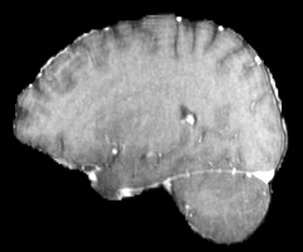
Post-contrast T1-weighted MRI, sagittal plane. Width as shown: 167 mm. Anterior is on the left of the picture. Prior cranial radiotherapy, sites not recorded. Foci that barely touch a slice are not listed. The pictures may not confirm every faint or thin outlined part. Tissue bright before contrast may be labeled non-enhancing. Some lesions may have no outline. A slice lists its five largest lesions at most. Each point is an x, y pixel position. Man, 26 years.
Postoperative cavity in the right frontal lobe, 10 × 4 mm. Position: (89, 63). There is enhancing tissue at the cavity margin in the right frontal lobe, measuring 13 × 9 mm in three parts. It is faint on this slice. In the picture: parts at (77, 53) and (88, 54) and (88, 59).